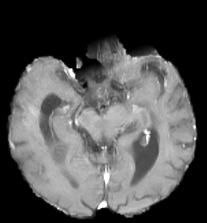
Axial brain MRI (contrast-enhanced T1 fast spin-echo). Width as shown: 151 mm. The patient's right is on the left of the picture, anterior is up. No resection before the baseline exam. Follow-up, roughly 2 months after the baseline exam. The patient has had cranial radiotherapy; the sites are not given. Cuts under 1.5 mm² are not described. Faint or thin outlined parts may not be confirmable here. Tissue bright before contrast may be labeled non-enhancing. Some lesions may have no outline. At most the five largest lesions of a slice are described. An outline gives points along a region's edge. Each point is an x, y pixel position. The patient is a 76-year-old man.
Findings: There is a lesion in the paramedian frontal region, measuring 10 × 8 mm. Its enhancement is faint at this level. Position: outline 103,35 106,35 108,38 109,44 105,44 105,43 101,40 99,42 96,42 96,38 99,38 100,36.
Impression: Poorly enhancing lesion in the paramedian frontal region.